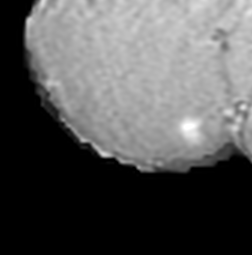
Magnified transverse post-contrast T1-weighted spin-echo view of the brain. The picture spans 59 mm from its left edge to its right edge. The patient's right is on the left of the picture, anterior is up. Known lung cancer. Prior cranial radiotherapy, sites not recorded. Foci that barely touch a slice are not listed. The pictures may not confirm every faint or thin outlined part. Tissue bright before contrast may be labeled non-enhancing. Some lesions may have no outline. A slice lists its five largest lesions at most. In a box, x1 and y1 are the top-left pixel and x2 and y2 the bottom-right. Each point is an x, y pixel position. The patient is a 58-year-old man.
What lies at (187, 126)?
There is an enhancing nodule in the right cerebellar hemisphere, measuring 8 × 6 mm.
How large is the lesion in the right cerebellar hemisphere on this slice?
About 8 × 6 mm.